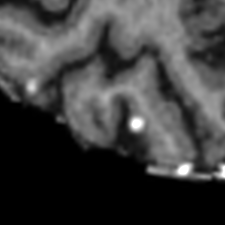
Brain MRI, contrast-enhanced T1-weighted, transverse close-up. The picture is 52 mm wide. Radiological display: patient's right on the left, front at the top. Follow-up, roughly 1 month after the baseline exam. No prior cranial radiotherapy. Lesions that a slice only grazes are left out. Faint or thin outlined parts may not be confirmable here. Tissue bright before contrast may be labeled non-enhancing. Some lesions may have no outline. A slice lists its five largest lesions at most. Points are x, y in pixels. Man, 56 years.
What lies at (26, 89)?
An enhancing lesion, 6 × 5 mm, lies in the right parietal lobe. A rim of enhancement surrounds a non-enhancing core.